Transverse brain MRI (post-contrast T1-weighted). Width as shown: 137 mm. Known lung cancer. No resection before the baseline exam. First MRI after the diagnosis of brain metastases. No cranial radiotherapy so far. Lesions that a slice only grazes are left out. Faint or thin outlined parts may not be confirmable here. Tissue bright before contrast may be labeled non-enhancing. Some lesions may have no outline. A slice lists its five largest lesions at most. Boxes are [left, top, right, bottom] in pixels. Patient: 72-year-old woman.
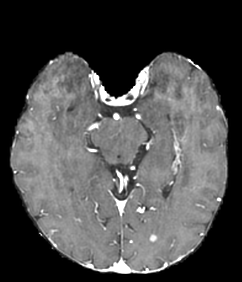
An enhancing lesion in the left parieto-occipital region measures 5 × 5 mm. Position: box [149, 234, 158, 243].